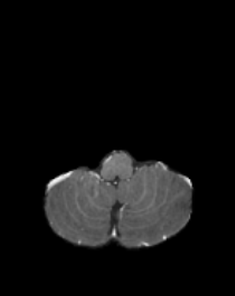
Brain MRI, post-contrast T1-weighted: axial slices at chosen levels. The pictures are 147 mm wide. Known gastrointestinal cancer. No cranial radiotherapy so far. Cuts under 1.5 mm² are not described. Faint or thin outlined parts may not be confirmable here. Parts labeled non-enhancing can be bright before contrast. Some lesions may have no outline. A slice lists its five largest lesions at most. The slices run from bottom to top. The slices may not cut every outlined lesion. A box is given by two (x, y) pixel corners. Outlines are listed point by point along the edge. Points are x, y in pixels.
Slice 1: No metastasis is outlined at this level.
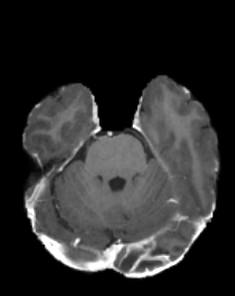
Slice 2: Enhancement along the surgical cavity near the tentorium on the left, 21 mm long and up to 4 mm thick; enhancing tissue at the cavity margin near the tentorium on the left, 7 × 4 mm; surgical cavity near the tentorium on the left, 27 × 17 mm.
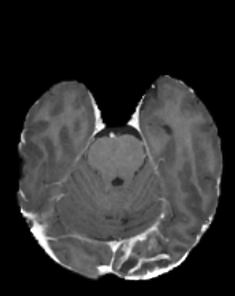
Slice 3: Enhancement along the surgical cavity near the tentorium on the left, 26 mm long and up to 7 mm thick; enhancement along the surgical cavity on the left, 10 × 4 mm; enhancing tissue at the cavity margin near the tentorium on the left, 5 mm; surgical cavity near the tentorium on the left, 33 × 27 mm.
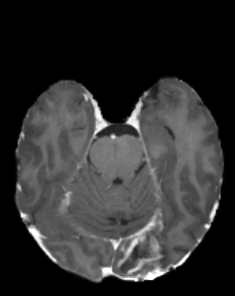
Slice 4: Enhancement along the surgical cavity near the tentorium on the left, 33 × 9 mm in two parts; enhancing tissue at the cavity margin near the midline, 3 mm, (127, 273); enhancement along the surgical cavity on the left, 18 mm from end to end in two parts; surgical cavity near the tentorium on the left, 34 × 20 mm.
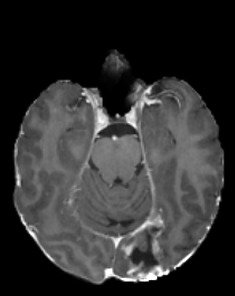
Slice 5: Enhancing tissue at the cavity margin near the tentorium on the left, 38 × 16 mm in five parts; enhancing tissue at the cavity margin on the left, 23 mm from end to end in two parts; enhancement along the surgical cavity in the left cerebral hemisphere, 6 × 2 mm; surgical cavity near the tentorium on the left, 43 × 25 mm.
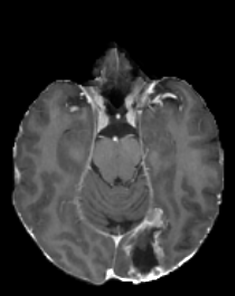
Slice 6: Enhancement along the surgical cavity near the tentorium on the left, 36 × 17 mm in five parts; enhancing tissue at the cavity margin on the left, 23 mm from end to end in two parts; surgical cavity near the tentorium on the left, 48 × 26 mm.
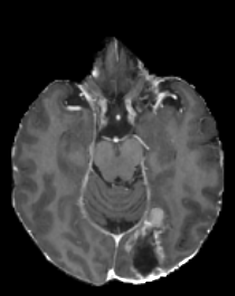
Slice 7: Enhancement along the surgical cavity near the tentorium on the left, 29 × 16 mm in three parts; enhancement along the surgical cavity on the left, 15 mm long and up to 4 mm thick; enhancement along the surgical cavity near the tentorium on the left, 4 mm; surgical cavity near the tentorium on the left, 45 × 25 mm.
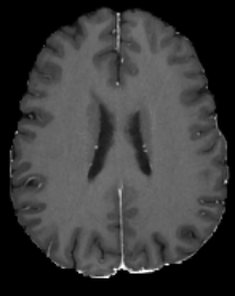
Slice 8: No metastasis recorded here.
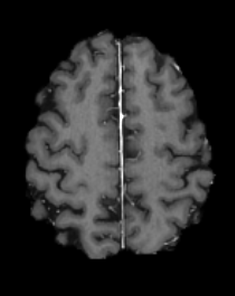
Slice 9: No lesion marked on this slice.
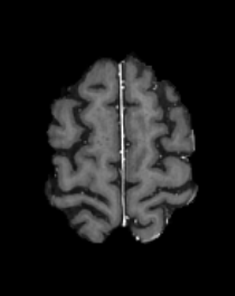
Slice 10: No metastasis recorded here.
Findings: Surgical cavity near the tentorium on the left, 48 × 26 mm, with 2.2 mL of enhancing tissue at its margin.